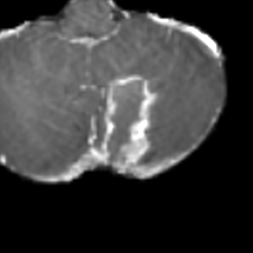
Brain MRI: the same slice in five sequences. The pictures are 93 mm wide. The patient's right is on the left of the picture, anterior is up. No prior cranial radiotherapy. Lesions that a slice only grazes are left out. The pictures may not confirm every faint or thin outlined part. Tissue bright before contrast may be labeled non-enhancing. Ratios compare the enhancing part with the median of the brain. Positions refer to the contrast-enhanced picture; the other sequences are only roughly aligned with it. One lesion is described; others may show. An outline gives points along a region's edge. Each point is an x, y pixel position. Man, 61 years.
T1-weighted post-gadolinium image.
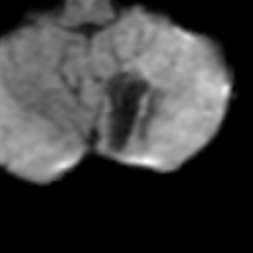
Diffusion-weighted image.
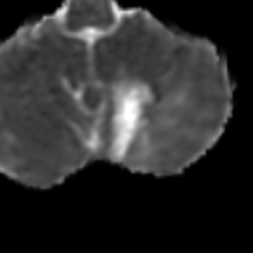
ADC map.
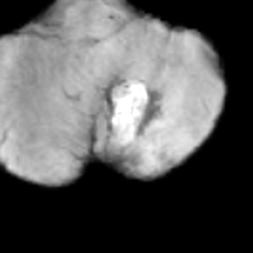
Susceptibility-weighted image.
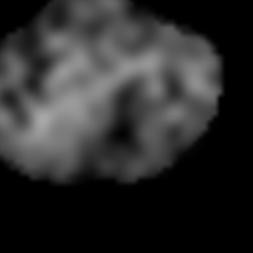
Arterial spin labeling perfusion image.
Enhancing tissue at the cavity margin, 34 mm long and up to 8 mm thick, lies in the left cerebellar hemisphere. In the picture: outline (126, 74) (138, 74) (142, 79) (150, 80) (151, 90) (158, 96) (151, 108) (151, 126) (146, 132) (151, 147) (133, 166) (120, 162) (118, 153) (120, 147) (131, 139) (131, 127) (139, 120) (141, 101) (145, 98) (139, 82) (129, 82) (114, 94) (118, 114) (113, 119) (112, 139) (105, 139) (106, 110) (110, 107) (106, 103) (106, 93) (112, 81). The ADC of the enhancing part is about 1.2 times that of brain. The ASL signal of the enhancing part is about 0.6 times that of brain.